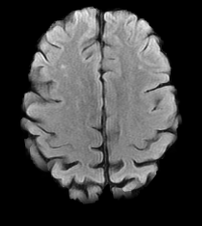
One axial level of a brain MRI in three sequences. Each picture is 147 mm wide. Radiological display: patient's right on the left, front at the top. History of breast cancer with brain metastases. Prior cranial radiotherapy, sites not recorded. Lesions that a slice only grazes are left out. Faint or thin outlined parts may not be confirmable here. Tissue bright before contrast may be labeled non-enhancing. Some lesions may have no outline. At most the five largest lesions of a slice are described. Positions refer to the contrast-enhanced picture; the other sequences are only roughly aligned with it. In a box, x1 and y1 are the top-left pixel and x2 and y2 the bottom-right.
T2 FLAIR image.
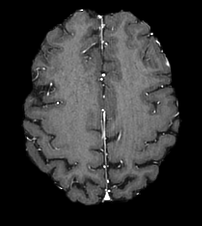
Post-contrast T1-weighted image.
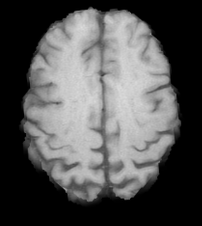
Pre-contrast T1-weighted image.
There is a lesion at the surface of the left frontal lobe, measuring 2 mm. It barely stands out from the surrounding brain here. In the picture: box x1=141 y1=22 x2=143 y2=24. In the left frontal lobe there is an enhancing metastasis, 8 × 3 mm. Location in the picture: box x1=165 y1=57 x2=171 y2=67.